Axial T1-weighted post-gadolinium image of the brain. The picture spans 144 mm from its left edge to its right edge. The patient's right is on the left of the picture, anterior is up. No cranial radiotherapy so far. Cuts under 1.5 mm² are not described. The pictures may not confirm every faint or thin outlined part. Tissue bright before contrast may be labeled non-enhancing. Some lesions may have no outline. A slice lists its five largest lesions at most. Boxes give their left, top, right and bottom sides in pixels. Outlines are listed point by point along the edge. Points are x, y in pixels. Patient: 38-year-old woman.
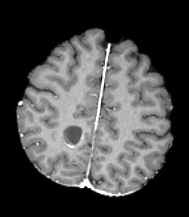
- A resection cavity of 16 × 15 mm lies in the right cerebral hemisphere. Position: box left=63, top=126, right=83, bottom=145.
- There is enhancement along the surgical cavity in the right cerebral hemisphere, measuring 17 mm long and up to 3 mm thick. Its enhancement is faint at this level. Location in the picture: outline (81, 132) (84, 133) (84, 142) (79, 147) (69, 148) (64, 144) (63, 138) (69, 144) (75, 144) (80, 140).